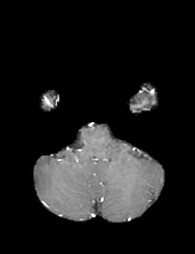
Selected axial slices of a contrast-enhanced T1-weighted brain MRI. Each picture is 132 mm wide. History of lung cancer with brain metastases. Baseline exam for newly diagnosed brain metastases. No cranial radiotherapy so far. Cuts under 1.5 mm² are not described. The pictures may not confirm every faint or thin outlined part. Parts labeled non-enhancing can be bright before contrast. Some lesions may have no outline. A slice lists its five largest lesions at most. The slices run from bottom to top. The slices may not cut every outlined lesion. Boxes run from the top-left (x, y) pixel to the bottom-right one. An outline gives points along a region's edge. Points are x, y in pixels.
Slice 1: No metastasis recorded here.
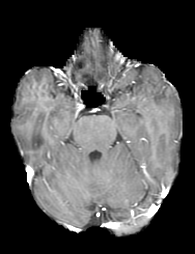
Slice 2: No metastasis recorded here.
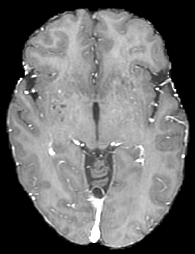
Slice 3: No lesion marked on this slice.
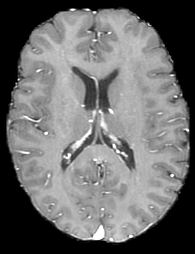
Slice 4: No lesion marked on this slice.
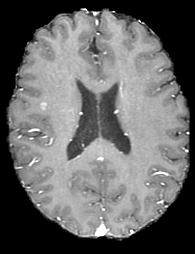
Slice 5: Enhancing lesion in the right frontoparietal region, 7 × 6 mm.
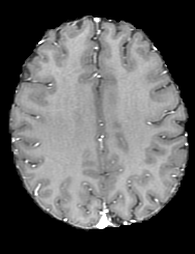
Slice 6: No metastasis recorded here.
A single metastasis is outlined in the right frontoparietal region: 7 × 6 mm, 0.06 mL.